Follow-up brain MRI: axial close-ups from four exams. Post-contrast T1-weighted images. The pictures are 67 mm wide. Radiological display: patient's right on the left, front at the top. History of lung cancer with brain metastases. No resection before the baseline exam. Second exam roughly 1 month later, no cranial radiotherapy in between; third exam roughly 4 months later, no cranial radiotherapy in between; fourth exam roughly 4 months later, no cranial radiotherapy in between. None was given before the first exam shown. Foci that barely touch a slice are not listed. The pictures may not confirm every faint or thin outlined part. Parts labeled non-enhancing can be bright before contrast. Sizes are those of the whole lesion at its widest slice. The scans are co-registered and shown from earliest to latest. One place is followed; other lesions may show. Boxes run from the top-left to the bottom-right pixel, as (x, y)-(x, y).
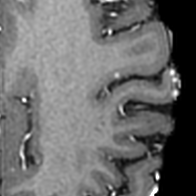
First exam: 2 mm, 0.004 mL, box (115, 74)-(119, 78).
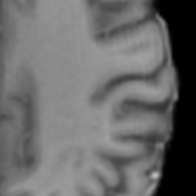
Second exam: no lesion outlined at this place.
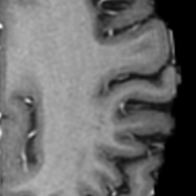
Third exam: no lesion outlined at this place.
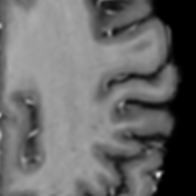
Fourth exam: no lesion outlined at this place.
A lesion in the left frontal lobe is followed. On the second exam, it is no longer outlined (previously 2 mm). On the third exam, it still has no outline. On the fourth exam, it still has no outline.